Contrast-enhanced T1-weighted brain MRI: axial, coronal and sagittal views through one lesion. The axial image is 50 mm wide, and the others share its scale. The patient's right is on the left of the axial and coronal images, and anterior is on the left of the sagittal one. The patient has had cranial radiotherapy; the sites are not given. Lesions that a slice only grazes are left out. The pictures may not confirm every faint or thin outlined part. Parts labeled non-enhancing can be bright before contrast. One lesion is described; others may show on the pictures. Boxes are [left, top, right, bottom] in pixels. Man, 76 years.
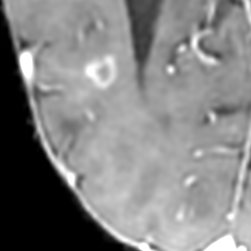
Axial: 8 × 7 mm, box [85, 54, 117, 90].
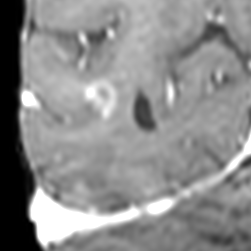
Coronal: 9 × 6 mm, box [85, 75, 117, 121].
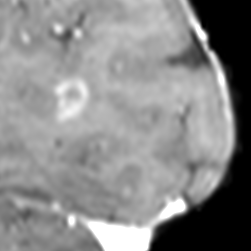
Sagittal: 10 × 7 mm, box [52, 75, 90, 124].
{"lesion": "enhancing metastasis in the right temporo-occipital region", "size": "8 × 7 mm axial, 10 mm high, 0.20 mL"}